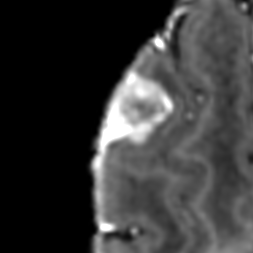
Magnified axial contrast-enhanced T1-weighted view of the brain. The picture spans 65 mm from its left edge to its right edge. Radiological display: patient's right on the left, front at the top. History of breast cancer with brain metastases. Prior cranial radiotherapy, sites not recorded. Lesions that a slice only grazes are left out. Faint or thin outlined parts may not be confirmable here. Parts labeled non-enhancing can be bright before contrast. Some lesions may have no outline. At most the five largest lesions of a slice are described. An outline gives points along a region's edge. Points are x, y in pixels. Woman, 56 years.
{"lesion 1": "enhancing lesion in the right frontal lobe, 41 × 17 mm, non-enhancing center; outline 136,56 143,60 138,73 167,89 173,111 144,143 116,140 105,147 100,158 100,202 92,207 91,158 99,152 99,128 113,89"}